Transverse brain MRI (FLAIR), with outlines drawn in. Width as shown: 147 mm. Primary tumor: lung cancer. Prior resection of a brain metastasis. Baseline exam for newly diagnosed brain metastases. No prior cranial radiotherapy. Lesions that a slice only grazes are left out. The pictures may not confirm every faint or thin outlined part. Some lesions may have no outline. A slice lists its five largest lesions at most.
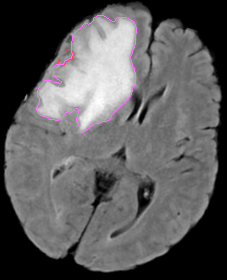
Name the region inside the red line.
There is a surgical cavity in the right fronto-insular region, 12 × 7 mm on this slice.
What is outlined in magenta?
Edema, covering 30.5 cm² of this slice.